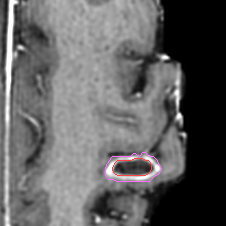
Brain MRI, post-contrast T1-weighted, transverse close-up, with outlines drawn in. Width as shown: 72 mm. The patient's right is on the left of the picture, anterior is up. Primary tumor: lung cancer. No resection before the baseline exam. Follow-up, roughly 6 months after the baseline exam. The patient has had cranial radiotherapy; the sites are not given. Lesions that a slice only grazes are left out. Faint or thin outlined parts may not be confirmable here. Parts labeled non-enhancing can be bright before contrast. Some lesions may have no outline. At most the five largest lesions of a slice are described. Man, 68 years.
Magenta: tumor; red: non-enhancing core.
There is a metastasis in the left frontoparietal region, measuring 18 × 9 mm. It is ring-enhancing.